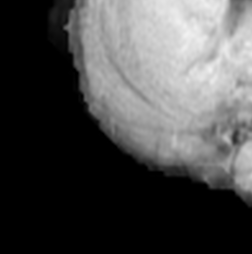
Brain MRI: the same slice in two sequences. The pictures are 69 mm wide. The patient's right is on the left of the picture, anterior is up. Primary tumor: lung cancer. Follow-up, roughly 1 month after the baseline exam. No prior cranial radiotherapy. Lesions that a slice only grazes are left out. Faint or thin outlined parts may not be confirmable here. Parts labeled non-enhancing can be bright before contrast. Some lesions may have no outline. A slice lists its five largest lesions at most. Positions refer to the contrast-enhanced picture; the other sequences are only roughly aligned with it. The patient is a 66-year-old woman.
Pre-contrast T1-weighted image.
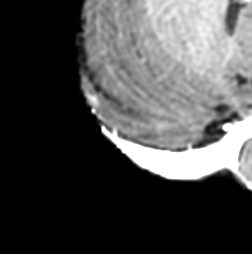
T1-weighted post-gadolinium image.
There is a metastasis in the right cerebellar hemisphere, measuring 6 × 4 mm.